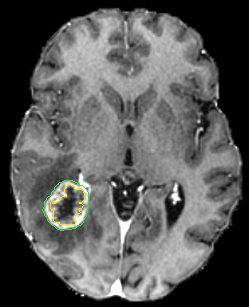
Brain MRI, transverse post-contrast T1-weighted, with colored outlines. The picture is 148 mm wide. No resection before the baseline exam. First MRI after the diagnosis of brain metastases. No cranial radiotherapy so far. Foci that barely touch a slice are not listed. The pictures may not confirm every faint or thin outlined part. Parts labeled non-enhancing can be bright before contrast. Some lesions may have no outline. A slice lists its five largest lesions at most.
Green: tumor; yellow: non-enhancing core.
Findings: A ring-enhancing metastasis, 30 × 26 mm, lies in the right cerebral hemisphere. It enhances as a rim around a non-enhancing center.